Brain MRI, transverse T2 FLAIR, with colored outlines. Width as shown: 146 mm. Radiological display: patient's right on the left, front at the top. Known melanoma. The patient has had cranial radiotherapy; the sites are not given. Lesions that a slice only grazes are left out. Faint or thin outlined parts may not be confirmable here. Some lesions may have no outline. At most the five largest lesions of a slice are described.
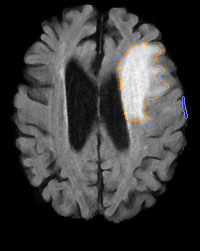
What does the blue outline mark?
Over the left frontal region there is a lesion, 16 mm long and up to 1 mm thick.
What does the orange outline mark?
FLAIR-bright signal (edema or treatment change), covering 13.3 cm² of this slice.